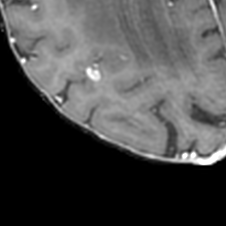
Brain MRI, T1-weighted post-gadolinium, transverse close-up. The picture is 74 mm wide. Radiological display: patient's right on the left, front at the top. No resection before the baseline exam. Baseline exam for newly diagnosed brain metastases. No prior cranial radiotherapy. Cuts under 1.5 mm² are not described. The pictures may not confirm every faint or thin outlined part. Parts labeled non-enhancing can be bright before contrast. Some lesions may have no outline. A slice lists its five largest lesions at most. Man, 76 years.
Findings: An enhancing metastasis in the right parietal lobe measures 6 × 5 mm.
Impression: Enhancing lesion in the right parietal lobe.